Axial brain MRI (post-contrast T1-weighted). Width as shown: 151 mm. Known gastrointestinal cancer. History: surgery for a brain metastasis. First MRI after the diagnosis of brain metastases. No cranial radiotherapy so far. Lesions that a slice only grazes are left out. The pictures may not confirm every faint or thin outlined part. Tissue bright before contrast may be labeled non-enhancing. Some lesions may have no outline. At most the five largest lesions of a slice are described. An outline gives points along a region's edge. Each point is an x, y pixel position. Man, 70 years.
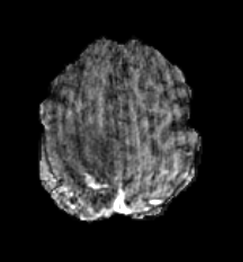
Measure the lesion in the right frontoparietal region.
About 18 mm long and up to 5 mm thick.
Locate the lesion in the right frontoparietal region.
Outline 84,173 90,174 94,177 95,180 99,184 101,185 109,185 109,187 107,188 100,188 99,189 94,188 93,183 92,181 89,184 85,184 84,183.